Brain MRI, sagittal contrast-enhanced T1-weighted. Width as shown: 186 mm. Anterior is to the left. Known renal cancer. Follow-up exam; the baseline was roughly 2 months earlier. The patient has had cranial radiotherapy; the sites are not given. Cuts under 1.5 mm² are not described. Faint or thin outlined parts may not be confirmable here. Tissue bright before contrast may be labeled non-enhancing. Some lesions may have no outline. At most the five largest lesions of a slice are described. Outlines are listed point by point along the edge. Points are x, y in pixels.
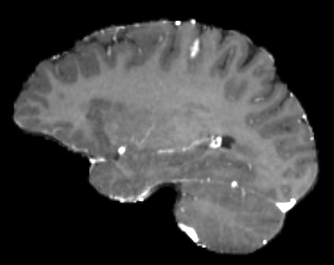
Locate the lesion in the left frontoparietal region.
Outline 196,37 199,39 199,50 197,56 194,59 190,59 190,46 192,45.
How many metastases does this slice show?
One: 13 × 5 mm in the left frontoparietal region.
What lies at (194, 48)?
An enhancing metastasis, 13 × 5 mm, lies in the left frontoparietal region.